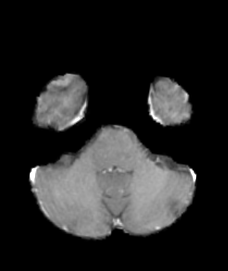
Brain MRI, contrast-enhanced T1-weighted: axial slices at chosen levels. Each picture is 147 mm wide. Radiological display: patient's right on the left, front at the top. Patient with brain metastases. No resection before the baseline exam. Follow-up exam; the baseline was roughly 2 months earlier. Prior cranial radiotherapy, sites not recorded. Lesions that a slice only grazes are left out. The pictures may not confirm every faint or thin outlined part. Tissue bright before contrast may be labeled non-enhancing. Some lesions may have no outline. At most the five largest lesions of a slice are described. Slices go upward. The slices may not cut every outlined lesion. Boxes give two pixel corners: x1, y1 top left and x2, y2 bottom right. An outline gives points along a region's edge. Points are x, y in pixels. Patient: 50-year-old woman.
Slice 1: No metastasis is outlined at this level.
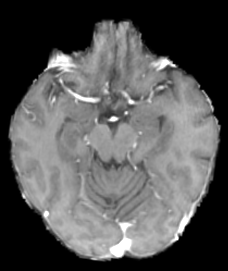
Slice 2: No metastasis recorded here.
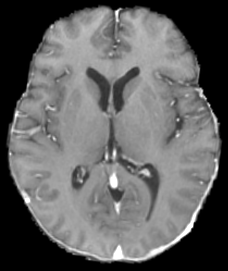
Slice 3: Plaque-like enhancing deposit over the right parieto-occipital region, 13 mm from end to end in two parts; sheet-like enhancing lesion over the left cerebral hemisphere, 57 mm long and up to 5 mm thick.
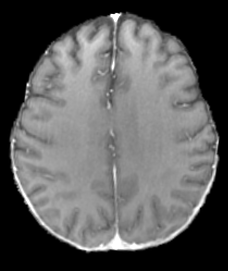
Slice 4: Sheet-like enhancing lesion over the right parieto-occipital region, 72 mm long and up to 4 mm thick; sheet-like enhancing lesion over the left cerebral hemisphere, 76 mm long and up to 5 mm thick.
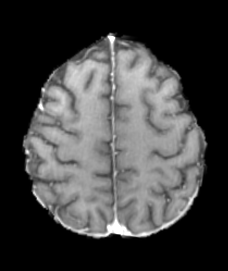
Slice 5: Thin, surface-based enhancing metastasis over the right parieto-occipital region, 47 mm from end to end in three parts; thin, surface-based enhancing metastasis over the left cerebral hemisphere, 51 mm long and up to 4 mm thick.
- Number of metastases: two; total tumor volume 16 mL.
- The largest by volume lies over the left cerebral hemisphere and measures 76 × 17 mm.